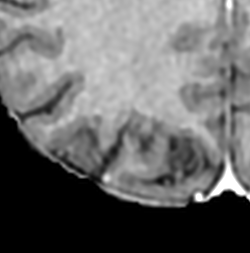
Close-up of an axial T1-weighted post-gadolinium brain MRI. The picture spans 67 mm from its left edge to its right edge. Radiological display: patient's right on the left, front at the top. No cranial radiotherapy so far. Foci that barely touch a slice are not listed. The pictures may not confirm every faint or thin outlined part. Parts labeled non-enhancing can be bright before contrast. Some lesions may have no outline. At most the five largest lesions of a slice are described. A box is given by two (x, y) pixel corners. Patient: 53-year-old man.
{"lesion 1": "metastasis in the right parieto-occipital region, 3 mm; box (102, 174)-(112, 183)"}